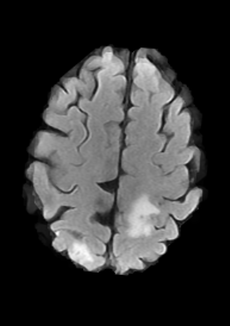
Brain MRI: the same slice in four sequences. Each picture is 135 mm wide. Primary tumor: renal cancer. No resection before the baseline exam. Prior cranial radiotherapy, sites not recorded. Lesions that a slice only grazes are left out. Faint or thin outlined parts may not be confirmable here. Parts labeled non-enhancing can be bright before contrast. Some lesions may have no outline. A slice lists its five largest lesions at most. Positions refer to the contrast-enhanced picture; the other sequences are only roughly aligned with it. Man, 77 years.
FLAIR image.
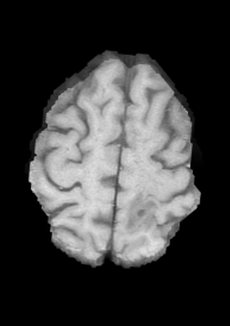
Unenhanced T1-weighted image.
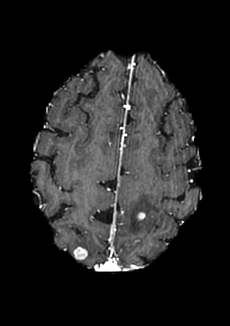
Contrast-enhanced T1-weighted image.
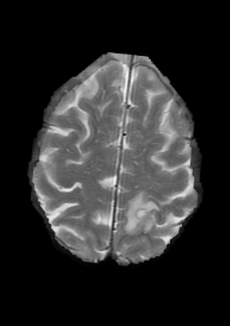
T2-weighted image.
{"lesions on this slice": 2, "lesion 1": "enhancing metastasis in the right parietal lobe, 9 × 9 mm, edema 17 × 12 mm", "lesion 2": "enhancing metastasis in the left frontoparietal region, 6 × 5 mm, edema 27 × 18 mm"}